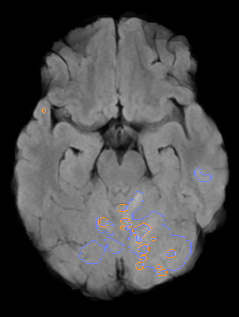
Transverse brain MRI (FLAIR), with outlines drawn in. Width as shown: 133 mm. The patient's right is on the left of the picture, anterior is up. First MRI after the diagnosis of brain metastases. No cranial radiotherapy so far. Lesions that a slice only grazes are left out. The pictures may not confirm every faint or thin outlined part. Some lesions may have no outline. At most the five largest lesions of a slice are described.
Orange: tumor; blue: edema.
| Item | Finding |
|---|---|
| Outlined lesions | 9 |
| Lesion 1 | metastasis in the right medial cerebellum, 5 × 5 mm, edema 12 × 8 mm |
| Lesion 2 | lesion in the cerebellum near the midline, 5 × 4 mm, edema 49 × 31 mm |
| Lesion 3 | lesion in the cerebellum near the midline, 7 × 6 mm in two parts, shared edema |
| Lesion 4 | lesion in the left cerebellar hemisphere, 25 × 10 mm in four parts, shared edema |
| Lesion 5 | lesion in the left posterior fossa, 6 × 4 mm, shared edema |